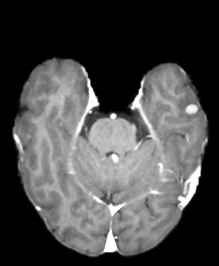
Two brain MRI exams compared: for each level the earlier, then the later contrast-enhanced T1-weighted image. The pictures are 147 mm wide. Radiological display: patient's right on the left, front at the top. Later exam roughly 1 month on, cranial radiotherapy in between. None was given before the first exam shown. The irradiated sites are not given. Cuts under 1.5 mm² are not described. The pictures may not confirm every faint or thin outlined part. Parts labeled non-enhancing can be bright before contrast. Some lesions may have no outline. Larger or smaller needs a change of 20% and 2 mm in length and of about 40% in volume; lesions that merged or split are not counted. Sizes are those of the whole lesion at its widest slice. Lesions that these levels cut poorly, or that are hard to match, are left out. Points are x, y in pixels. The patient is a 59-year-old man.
Level 1, earlier: lesion in the left temporal lobe, 10 mm, (192, 108); lesion near the midline, 8 mm, (115, 157).
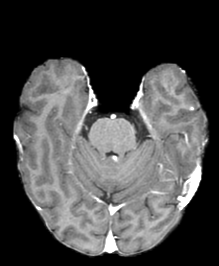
Level 1, later: the lesion in the left temporal lobe is smaller: 4 mm, previously 10 mm (volume 0.31 to 0.03 mL), (191, 109); the lesion near the midline measures 6 mm, previously 8 mm (volume 0.14 to 0.06 mL), (113, 157).
Findings: Among the lesions described: one smaller.